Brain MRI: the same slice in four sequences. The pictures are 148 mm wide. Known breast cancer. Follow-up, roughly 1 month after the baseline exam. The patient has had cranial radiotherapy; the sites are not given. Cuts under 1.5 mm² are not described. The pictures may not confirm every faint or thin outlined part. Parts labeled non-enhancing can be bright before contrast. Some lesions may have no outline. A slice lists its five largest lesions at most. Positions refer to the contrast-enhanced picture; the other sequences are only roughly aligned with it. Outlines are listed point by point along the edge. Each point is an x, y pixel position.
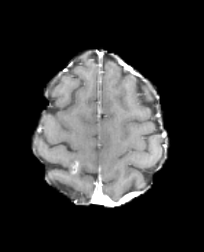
Post-contrast T1-weighted image.
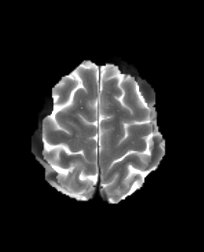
T2-weighted image.
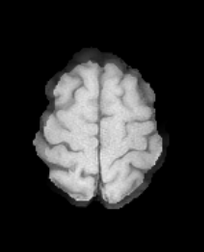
Unenhanced T1-weighted image.
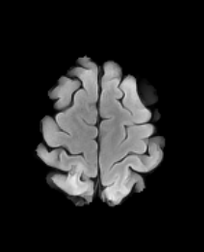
T2 FLAIR image.
There is an enhancing nodule in the right parietal lobe, measuring 11 × 7 mm. T2/FLAIR-bright signal of 8 × 5 mm, in keeping with edema, is outlined beside it. In the picture: outline 74,161 80,161 80,165 78,166 78,172 76,174 71,174 70,173 71,171 70,165 74,164 75,163.